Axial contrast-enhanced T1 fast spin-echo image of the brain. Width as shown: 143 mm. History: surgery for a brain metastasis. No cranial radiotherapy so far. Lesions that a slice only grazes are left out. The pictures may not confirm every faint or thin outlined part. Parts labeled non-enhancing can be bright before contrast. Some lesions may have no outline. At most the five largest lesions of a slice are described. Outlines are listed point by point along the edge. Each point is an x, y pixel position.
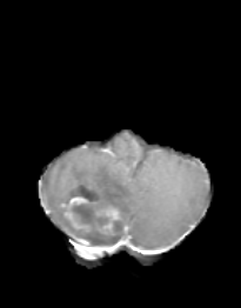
- There is a surgical cavity in the right cerebellar hemisphere, 43 × 26 mm on this slice. Position: outline (75, 183) (86, 185) (92, 190) (97, 191) (100, 194) (100, 200) (105, 200) (109, 204) (109, 208) (104, 206) (101, 209) (104, 212) (110, 209) (120, 219) (120, 222) (114, 224) (111, 217) (109, 223) (111, 230) (120, 228) (114, 236) (115, 243) (99, 244) (93, 242) (90, 240) (93, 233) (88, 227) (73, 227) (70, 225) (69, 215) (66, 212) (70, 203) (66, 199) (66, 190), leaving out outline (101, 220) (108, 220) (108, 222) (107, 222) (105, 224) (105, 225) (104, 226) (98, 226) (98, 225) (97, 223) (98, 222) (100, 223) (101, 223) (102, 223) (101, 222).
- There is enhancement along the surgical cavity in the right cerebellar hemisphere, measuring 37 × 16 mm in five parts. It barely stands out from the surrounding brain here. Position: largest parts at outline (83, 181) (87, 181) (88, 183) (91, 184) (92, 184) (94, 182) (94, 186) (96, 187) (96, 191) (91, 191) (88, 187) (86, 187) (85, 185) (82, 185) and outline (111, 216) (113, 217) (113, 222) (114, 223) (117, 223) (119, 222) (120, 223) (120, 227) (119, 227) (115, 231) (110, 231) (109, 230) (109, 224) (107, 222) (105, 224) (105, 226) (102, 226) (101, 227) (97, 225) (97, 222) (100, 222) (101, 223) (101, 222) (101, 220) (108, 220) (108, 221) (109, 222) (110, 221) (110, 217) and outline (110, 203) (115, 207) (120, 208) (122, 219) (118, 219) (114, 213) (110, 210) (108, 212) (103, 212) (101, 210) (102, 206) (108, 207).